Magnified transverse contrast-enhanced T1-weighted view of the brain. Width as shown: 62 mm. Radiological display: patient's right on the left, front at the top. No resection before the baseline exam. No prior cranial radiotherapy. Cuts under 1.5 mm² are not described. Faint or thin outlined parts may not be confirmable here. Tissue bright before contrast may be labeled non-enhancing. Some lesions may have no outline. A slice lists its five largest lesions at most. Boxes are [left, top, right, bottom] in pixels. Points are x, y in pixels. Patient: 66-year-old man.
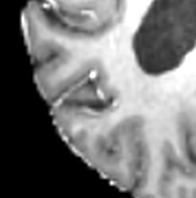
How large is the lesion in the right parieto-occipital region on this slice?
About 4 mm.
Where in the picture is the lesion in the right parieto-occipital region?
Box [72, 123, 82, 135].